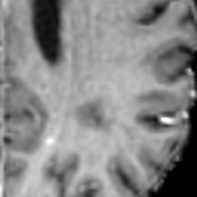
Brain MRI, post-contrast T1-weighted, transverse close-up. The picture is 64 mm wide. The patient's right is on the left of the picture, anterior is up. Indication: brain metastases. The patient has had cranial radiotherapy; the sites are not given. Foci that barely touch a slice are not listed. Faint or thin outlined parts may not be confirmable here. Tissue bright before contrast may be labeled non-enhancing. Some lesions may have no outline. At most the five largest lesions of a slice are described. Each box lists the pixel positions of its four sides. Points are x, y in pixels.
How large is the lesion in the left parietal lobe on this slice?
About 4 mm.
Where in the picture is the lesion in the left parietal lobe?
Box left=44, top=137, right=55, bottom=146.